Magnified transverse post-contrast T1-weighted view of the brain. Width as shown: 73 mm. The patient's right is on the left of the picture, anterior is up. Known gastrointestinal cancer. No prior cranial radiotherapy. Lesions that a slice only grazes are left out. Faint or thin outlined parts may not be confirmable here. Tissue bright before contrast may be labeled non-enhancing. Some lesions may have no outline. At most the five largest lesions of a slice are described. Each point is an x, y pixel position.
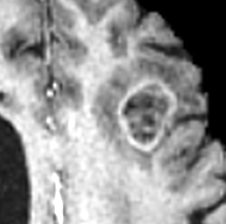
- A largely non-enhancing metastasis in the left frontal lobe measures 25 × 19 mm. It enhances as a rim around a non-enhancing center. Location in the picture: (144, 112).